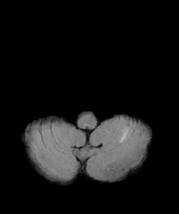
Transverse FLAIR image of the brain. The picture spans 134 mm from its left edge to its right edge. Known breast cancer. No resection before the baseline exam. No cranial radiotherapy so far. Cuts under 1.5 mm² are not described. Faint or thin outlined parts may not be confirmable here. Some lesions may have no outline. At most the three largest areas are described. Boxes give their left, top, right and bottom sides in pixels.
Findings: A lesion of 3 mm in the left cerebellar hemisphere has surrounding bright signal, in keeping with edema, over 14 × 7 mm. Extent of the bright signal: box left=119, top=126, right=129, bottom=143.
Impression: Perilesional edema.